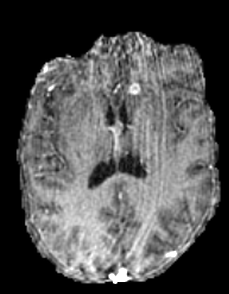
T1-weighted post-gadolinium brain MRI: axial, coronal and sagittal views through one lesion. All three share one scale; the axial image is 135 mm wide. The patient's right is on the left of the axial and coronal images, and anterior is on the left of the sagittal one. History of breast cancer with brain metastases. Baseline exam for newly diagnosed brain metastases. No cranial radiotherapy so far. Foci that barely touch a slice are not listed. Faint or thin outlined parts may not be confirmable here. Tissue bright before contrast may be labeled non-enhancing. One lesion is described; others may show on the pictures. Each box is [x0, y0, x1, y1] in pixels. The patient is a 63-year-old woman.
Axial: 8 × 8 mm, box [128, 83, 140, 95].
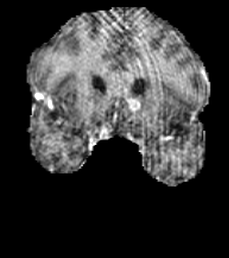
Coronal: 10 × 8 mm, box [127, 97, 140, 113].
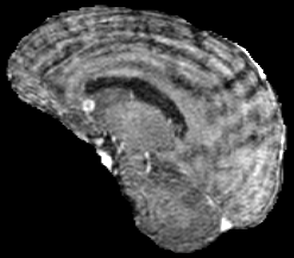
Sagittal: 10 × 8 mm, box [83, 98, 95, 114].
The images show an enhancing lesion in the left cerebral hemisphere. It measures 8 × 8 mm in the axial plane and 10 mm in total height, with a volume of 0.27 mL.